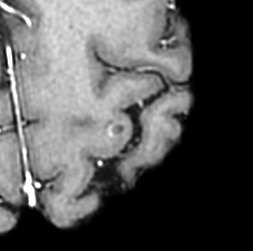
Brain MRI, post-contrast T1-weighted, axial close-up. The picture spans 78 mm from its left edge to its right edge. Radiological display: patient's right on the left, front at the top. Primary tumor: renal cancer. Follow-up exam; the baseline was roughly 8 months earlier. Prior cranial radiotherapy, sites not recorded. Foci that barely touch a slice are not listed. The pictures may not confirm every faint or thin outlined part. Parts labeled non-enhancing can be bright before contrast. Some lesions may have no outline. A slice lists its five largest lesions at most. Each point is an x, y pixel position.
In the left frontoparietal region there is enhancing tissue at the cavity margin, 7 × 4 mm. Its enhancement is faint at this level. Location in the picture: (112, 129).